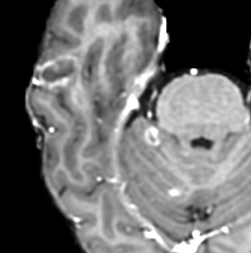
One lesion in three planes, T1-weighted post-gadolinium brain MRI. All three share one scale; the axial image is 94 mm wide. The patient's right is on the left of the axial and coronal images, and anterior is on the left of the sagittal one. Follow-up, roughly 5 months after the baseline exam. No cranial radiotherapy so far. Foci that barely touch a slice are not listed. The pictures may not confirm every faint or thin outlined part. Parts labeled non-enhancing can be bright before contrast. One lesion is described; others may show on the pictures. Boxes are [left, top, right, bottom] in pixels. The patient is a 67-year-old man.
Axial: 18 × 13 mm, box [37, 54, 78, 91].
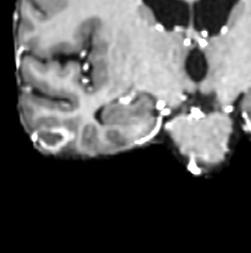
Coronal: 14 × 12 mm, box [37, 125, 74, 155].
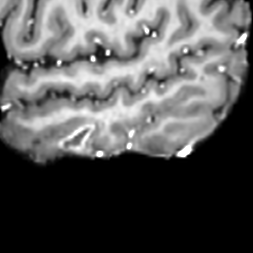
Sagittal: 16 × 10 mm, box [59, 123, 95, 155].
There is an enhancing lesion in the right temporal lobe. Overall size: 18 × 13 mm axially, 12 mm craniocaudally; volume 0.95 mL. About 27% of the lesion does not enhance.